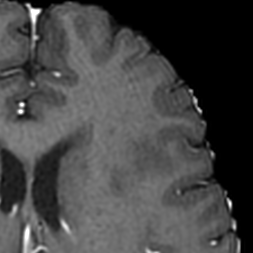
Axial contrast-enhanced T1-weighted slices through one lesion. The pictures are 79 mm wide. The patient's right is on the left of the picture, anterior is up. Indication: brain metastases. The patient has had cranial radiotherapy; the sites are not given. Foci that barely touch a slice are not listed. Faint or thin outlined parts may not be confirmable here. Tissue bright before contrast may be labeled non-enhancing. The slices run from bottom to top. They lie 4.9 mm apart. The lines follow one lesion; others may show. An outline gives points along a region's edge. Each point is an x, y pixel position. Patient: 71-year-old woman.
Slice 1: the lesion has no outline here.
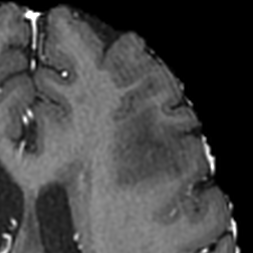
Slice 2: 9 × 2 mm, outline 202,136 205,137 209,144 209,153 211,155 211,164 204,154 204,150 202,147.
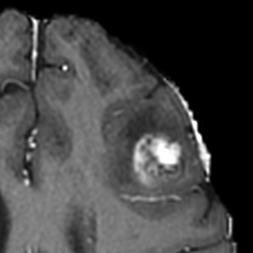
Slice 3: 28 × 25 mm in three parts, parts at outline 147,132 162,134 182,149 175,174 163,171 151,189 137,179 132,165 134,145 and outline 170,175 172,175 172,177 170,177 169,178 168,182 167,183 164,183 164,176 169,176 and outline 187,110 191,111 193,119 197,121 198,131 207,145 209,151 209,174 202,168 200,153 197,148 197,138 191,127 191,119 186,113.
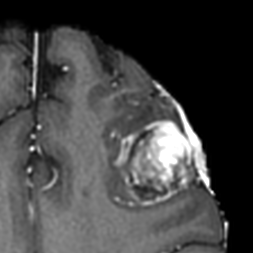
Slice 4: 39 × 30 mm, with a non-enhancing core, outline 155,83 180,104 197,134 207,156 209,187 197,178 169,199 143,207 130,197 123,173 113,163 121,152 121,140 151,121 174,121 184,130 177,109.
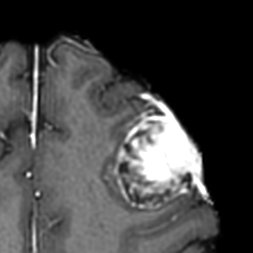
Slice 5: 39 × 28 mm, with a non-enhancing core, outline 147,94 174,111 180,128 202,153 202,181 209,202 196,186 190,195 177,196 158,208 134,207 119,193 116,179 106,171 116,162 119,144 143,115 162,115.
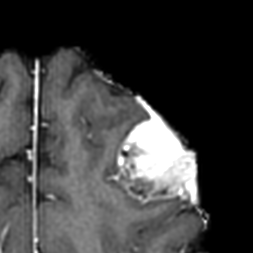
Slice 6: 39 × 27 mm, outline 136,96 195,154 198,203 193,207 189,198 178,196 142,202 109,179 119,169 119,146 136,124 150,119 135,103.
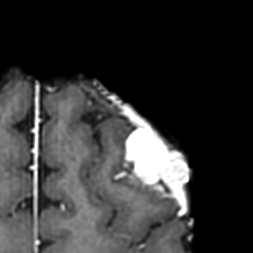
Slice 7: 44 × 20 mm, outline 109,96 132,110 168,150 178,151 186,162 189,180 184,187 184,217 180,216 179,206 162,191 151,187 143,189 126,177 118,177 125,162 125,143 134,128.
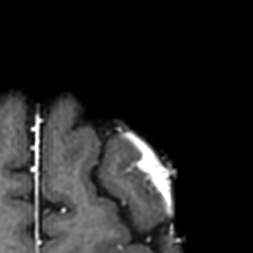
Slice 8: 32 × 13 mm in two parts, parts at outline 124,123 153,145 157,157 169,169 175,191 175,212 168,213 168,203 164,201 161,190 137,168 141,150 126,137 and outline 127,167 130,167 130,172 129,173 124,173 123,172 124,168 126,168.
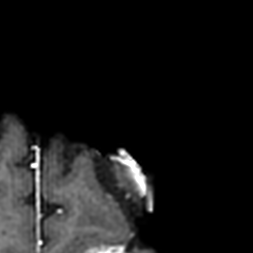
Slice 9: 20 × 5 mm, outline 120,148 134,157 141,166 146,181 151,184 153,188 152,206 148,204 148,200 141,194 141,188 137,188 135,186 132,172 130,170 131,165 119,154.
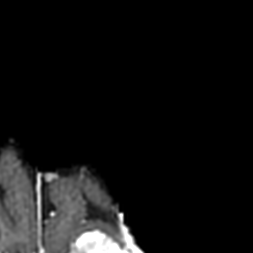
Slice 10: the lesion has no outline here.
There is a metastasis in the left frontal lobe. Overall size: 46 × 20 mm axially, 41 mm craniocaudally; volume 12 mL. The non-enhancing core makes up 8% of its volume.